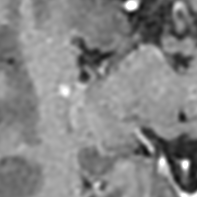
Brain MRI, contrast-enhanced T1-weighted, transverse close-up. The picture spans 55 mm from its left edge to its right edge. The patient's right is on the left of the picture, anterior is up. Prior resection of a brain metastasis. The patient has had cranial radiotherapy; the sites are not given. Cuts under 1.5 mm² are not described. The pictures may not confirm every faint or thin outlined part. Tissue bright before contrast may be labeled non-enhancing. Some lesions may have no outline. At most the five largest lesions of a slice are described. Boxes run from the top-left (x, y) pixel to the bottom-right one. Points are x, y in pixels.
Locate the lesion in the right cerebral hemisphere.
Box (57, 83) to (70, 101).
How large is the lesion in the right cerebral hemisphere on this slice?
About 5 × 4 mm.